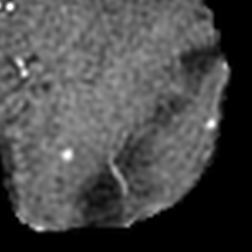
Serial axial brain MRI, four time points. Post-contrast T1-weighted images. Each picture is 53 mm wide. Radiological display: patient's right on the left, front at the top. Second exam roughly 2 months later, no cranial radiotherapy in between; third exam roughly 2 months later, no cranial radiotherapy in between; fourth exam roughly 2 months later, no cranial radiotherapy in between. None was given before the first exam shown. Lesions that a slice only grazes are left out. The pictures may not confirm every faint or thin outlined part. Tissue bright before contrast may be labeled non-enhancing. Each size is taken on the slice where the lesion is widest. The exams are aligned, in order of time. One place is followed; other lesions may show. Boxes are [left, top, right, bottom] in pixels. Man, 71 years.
First exam: 4 mm, 0.02 mL, box [60, 146, 73, 163].
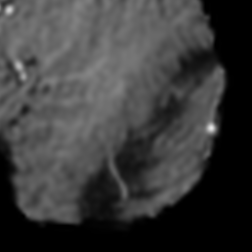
Second exam: no lesion outlined at this place.
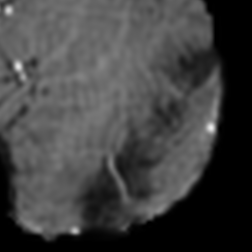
Third exam: no lesion outlined at this place.
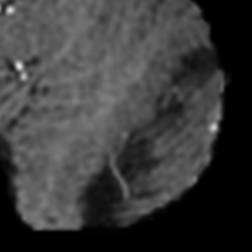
Fourth exam: no lesion outlined at this place.
The images follow a metastasis in the left cerebellar hemisphere. On the second exam, it is no longer outlined (previously 4 mm). On the third exam, it still has no outline. On the fourth exam, it still has no outline.